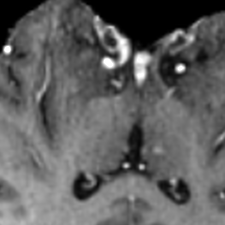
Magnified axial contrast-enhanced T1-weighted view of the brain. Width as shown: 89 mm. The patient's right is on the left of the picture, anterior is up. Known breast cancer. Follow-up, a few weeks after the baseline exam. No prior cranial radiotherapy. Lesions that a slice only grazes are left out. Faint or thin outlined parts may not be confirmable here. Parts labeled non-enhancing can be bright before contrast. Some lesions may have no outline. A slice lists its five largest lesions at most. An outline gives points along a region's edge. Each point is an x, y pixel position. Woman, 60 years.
{"lesion 1": "thin, surface-based enhancing metastasis over the paramedian frontal region, 14 × 8 mm; outline (138, 53) (150, 53) (150, 61) (147, 63) (147, 78) (145, 84) (140, 86) (134, 80) (132, 73) (134, 57)", "lesion 2": "lesion in the left deep gray matter, 6 × 5 mm, faint; outline (155, 144) (165, 147) (165, 156) (151, 155)"}